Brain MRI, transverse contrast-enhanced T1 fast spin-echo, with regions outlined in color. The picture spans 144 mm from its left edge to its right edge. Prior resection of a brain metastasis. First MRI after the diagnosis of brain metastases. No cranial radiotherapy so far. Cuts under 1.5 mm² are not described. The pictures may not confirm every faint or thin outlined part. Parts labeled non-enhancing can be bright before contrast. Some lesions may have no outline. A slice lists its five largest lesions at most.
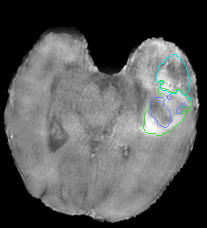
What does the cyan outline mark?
Postoperative cavity in the left temporal lobe, 29 × 22 mm.
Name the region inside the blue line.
The non-enhancing core, 22 × 12 mm.
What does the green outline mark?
Enhancing tissue at the cavity margin, 38 × 31 mm in two parts, lies in the left cerebral hemisphere. It is partly non-enhancing.